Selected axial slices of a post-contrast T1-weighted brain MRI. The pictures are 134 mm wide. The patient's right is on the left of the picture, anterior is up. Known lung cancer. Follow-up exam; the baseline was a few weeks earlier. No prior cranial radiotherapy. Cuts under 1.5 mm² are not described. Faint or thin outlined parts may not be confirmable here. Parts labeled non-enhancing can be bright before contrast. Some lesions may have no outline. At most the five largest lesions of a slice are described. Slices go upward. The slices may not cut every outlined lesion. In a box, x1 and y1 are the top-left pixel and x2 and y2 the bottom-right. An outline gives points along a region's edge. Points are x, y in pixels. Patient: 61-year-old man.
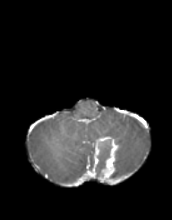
Slice 1: Enhancement along the surgical cavity in the left cerebellar hemisphere, 34 mm long and up to 8 mm thick, outline 104,136 110,136 112,139 116,139 116,144 119,146 116,152 116,161 113,164 116,171 108,179 103,179 100,174 101,170 104,169 107,165 107,159 110,157 110,152 113,148 111,146 110,140 106,140 99,145 99,164 97,167 94,167 95,152 97,151 95,150 95,144 97,143 98,139 103,138; surgical cavity in the left cerebellar hemisphere, 30 × 12 mm; box x1=94 y1=140 x2=113 y2=176.
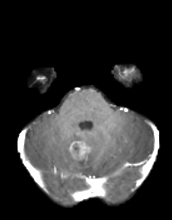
Slice 2: Metastatic lesion in the right cerebellar hemisphere, 18 × 16 mm, box x1=69 y1=141 x2=92 y2=161.
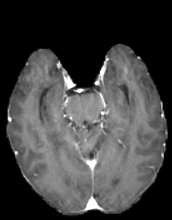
Slice 3: No metastasis is outlined at this level.
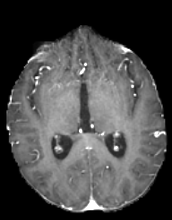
Slice 4: No lesion marked on this slice.
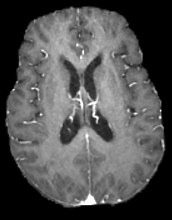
Slice 5: No metastasis recorded here.
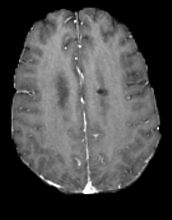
Slice 6: No metastasis is outlined at this level.
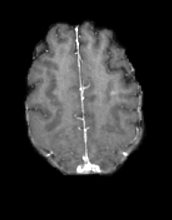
Slice 7: No lesion marked on this slice.
One metastasis of 18 × 16 mm (2.2 mL) lies in the right cerebellar hemisphere. Surgical cavity in the left cerebellar hemisphere, 31 × 10 mm, with 4.3 mL of enhancing tissue at its margin.